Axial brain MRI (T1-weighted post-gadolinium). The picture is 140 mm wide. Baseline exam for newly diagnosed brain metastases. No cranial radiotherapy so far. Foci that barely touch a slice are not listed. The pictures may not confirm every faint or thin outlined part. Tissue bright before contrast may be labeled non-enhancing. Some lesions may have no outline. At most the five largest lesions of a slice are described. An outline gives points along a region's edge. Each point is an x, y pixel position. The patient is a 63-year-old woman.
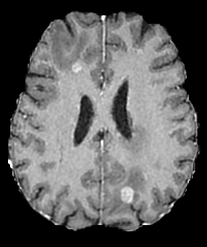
This slice shows two metastases. An enhancing lesion, 8 × 7 mm, lies in the right frontal lobe. Location in the picture: outline 74,63 80,63 83,70 78,73 72,71 72,65. A metastasis, 13 × 10 mm, lies in the left parietal lobe. In the picture: outline 126,186 133,188 135,192 134,202 128,205 121,200 121,189.